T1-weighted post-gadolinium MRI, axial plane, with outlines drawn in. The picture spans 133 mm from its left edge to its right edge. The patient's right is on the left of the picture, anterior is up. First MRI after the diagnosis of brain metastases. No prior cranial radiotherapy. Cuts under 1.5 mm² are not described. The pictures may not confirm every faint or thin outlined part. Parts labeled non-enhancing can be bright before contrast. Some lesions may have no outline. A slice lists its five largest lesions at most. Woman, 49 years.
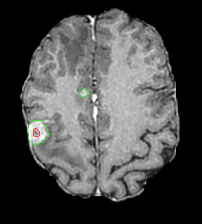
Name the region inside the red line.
The non-enhancing core, 5 × 4 mm.
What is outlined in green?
In the right frontal lobe there is a metastatic lesion, 16 × 14 mm. A small part of it does not enhance. In the right frontal lobe there is a metastasis, 6 × 5 mm.